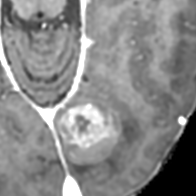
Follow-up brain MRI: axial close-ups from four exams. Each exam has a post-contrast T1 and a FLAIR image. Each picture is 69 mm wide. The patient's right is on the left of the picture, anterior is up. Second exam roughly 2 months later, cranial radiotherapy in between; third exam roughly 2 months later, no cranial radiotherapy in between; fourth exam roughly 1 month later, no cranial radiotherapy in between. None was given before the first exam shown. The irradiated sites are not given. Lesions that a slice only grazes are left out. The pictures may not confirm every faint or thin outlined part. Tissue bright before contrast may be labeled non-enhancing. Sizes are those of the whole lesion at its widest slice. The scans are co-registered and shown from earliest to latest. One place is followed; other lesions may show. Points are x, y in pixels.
First exam: 25 × 23 mm, 5.9 mL, (89, 135).
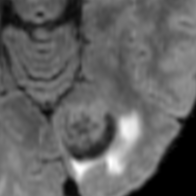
First exam, FLAIR: edema 32 × 18 mm at this level, 11 mL in all.
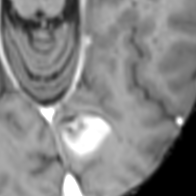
Second exam: 20 × 18 mm, 3.4 mL, (82, 136).
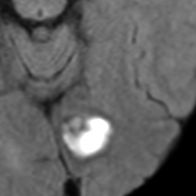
Second exam, FLAIR: no edema outlined at this level.
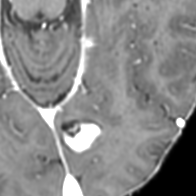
Third exam: 15 × 12 mm, 1.4 mL, (84, 134).
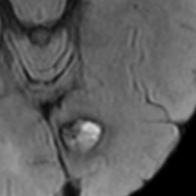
Third exam, FLAIR image.
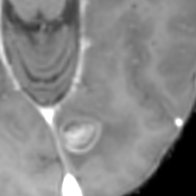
Fourth exam: 16 × 13 mm, 1.3 mL, faint, (82, 134).
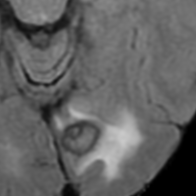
Fourth exam, FLAIR: edema 32 × 27 mm at this level, 9.6 mL in all.
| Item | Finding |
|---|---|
| Lesion | lesion in the left cerebral hemisphere |
| Second exam | measures 20 mm, previously 25 mm (volume 5.9 to 3.4 mL) |
| Third exam | is smaller: 15 mm, previously 20 mm |
| Fourth exam | measures 16 mm against 15 mm before (volume 1.4 to 1.3 mL) |